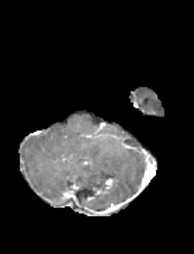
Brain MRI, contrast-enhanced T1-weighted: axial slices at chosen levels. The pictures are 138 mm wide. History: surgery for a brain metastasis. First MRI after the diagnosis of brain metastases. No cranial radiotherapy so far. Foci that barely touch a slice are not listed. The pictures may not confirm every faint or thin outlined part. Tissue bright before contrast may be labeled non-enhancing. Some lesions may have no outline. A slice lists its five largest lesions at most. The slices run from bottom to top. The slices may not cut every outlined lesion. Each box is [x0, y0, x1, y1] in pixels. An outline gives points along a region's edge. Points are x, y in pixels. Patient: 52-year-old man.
Slice 1: Enhancement along the surgical cavity in the cerebellum near the midline, 5 × 3 mm, outline 73,184 76,184 79,189 74,189 73,188; enhancement along the surgical cavity in the left medial cerebellum, 8 × 7 mm, outline 88,156 89,157 90,157 90,159 89,160 90,160 91,160 91,161 92,162 92,164 91,165 91,166 84,166 82,164 83,162 86,162 87,161 87,160 86,159 84,159 85,157 86,157; enhancing tissue at the cavity margin in the left cerebellar hemisphere, 15 × 4 mm in two parts, parts at outline 97,181 100,181 100,183 98,183 and outline 107,179 113,179 114,180 114,183 111,185 112,183 112,182 109,180 106,181; enhancing tissue at the cavity margin in the left cerebellar hemisphere, 2 mm, box [104, 192, 107, 194]; surgical cavity in the left cerebellar hemisphere, 30 × 16 mm; outline 107,180 112,181 112,188 91,203 84,203 82,198 76,198 71,189 81,189 83,185 82,181 87,181 89,185 90,181 94,183 99,183.
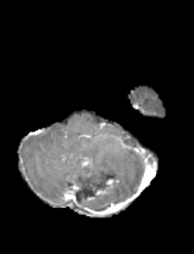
Slice 2: Enhancing tissue at the cavity margin in the cerebellum near the midline, 6 × 3 mm, outline 74,185 78,186 79,189 72,189 71,187; enhancement along the surgical cavity in the left medial cerebellum, 15 × 9 mm in two parts, parts at outline 84,157 88,157 92,160 91,169 87,167 83,169 81,168 81,160 and outline 88,173 91,173 90,177 87,176; enhancement along the surgical cavity in the left cerebellar hemisphere, 8 × 6 mm, outline 110,180 115,180 116,181 116,180 120,180 120,183 119,184 115,183 114,184 114,188 112,188 112,185; surgical cavity in the left cerebellar hemisphere, 34 × 18 mm; outline 100,172 105,172 110,176 117,174 115,179 111,181 112,188 104,195 100,196 92,202 85,203 82,195 77,196 71,189 80,189 81,179 84,179 85,177 90,179 91,186 97,185 100,182 101,178.
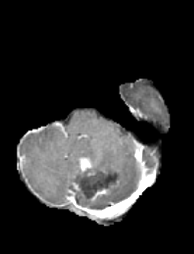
Slice 3: Metastatic lesion in the right cerebellar hemisphere, 9 × 6 mm, outline 23,154 26,155 26,163 20,166 20,156; enhancement along the surgical cavity in the left medial cerebellum, 16 × 11 mm in two parts, parts at outline 81,157 90,157 92,162 94,163 94,167 87,172 82,172 78,166 78,160 and outline 88,173 94,173 94,176 88,176; enhancement along the surgical cavity in the left cerebellar hemisphere, 6 × 3 mm, outline 104,189 107,189 108,192 107,193 101,193 100,191; surgical cavity in the left cerebellar hemisphere, 29 × 22 mm; outline 98,172 102,172 106,176 108,174 115,174 117,180 112,183 108,189 101,191 102,195 94,202 90,202 90,199 85,198 83,192 79,189 78,180 84,176 84,173 89,176 94,176.
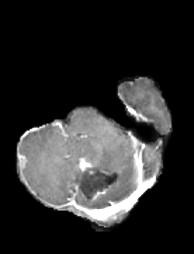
Slice 4: Enhancing lesion in the right cerebellar hemisphere, 10 × 7 mm, outline 19,156 25,156 27,160 23,169 19,168; enhancing tissue at the cavity margin in the left medial cerebellum, 15 × 11 mm in two parts, parts at outline 81,157 87,157 94,163 92,169 89,169 83,173 78,168 78,160 and outline 90,169 95,173 90,175; enhancement along the surgical cavity in the left cerebellar hemisphere, 2 mm, box [95, 193, 97, 195]; enhancing tissue at the cavity margin in the left cerebellar hemisphere, 5 mm, box [102, 188, 107, 193]; enhancing tissue at the cavity margin in the left cerebellar hemisphere, 2 mm, box [102, 172, 105, 173]; surgical cavity in the left cerebellar hemisphere, 30 × 25 mm; outline 95,167 107,176 113,173 117,173 118,177 111,186 102,192 101,196 94,202 88,202 83,198 83,193 78,188 76,179 81,179 87,169 94,169.
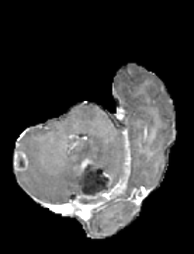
Slice 5: Enhancing lesion in the right cerebellar hemisphere, 17 × 13 mm, outline 14,151 23,151 29,158 29,168 25,172 14,170; enhancement along the surgical cavity in the left medial cerebellum, 12 × 6 mm, outline 84,159 92,160 92,164 90,164 84,172 80,172 80,165; enhancing tissue at the cavity margin in the left cerebellar hemisphere, 7 × 4 mm, outline 103,173 110,174 111,179 108,179 108,178 106,176 104,176; surgical cavity in the left cerebellar hemisphere, 27 × 23 mm; outline 88,164 92,164 94,169 101,169 102,172 110,179 111,185 109,189 102,191 103,194 95,202 91,202 92,200 88,195 84,195 82,189 83,188 78,184 78,180 83,175 84,169 87,168.
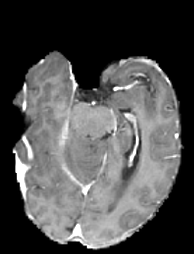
Slice 6: No metastasis recorded here.
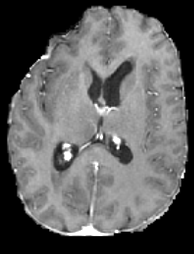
Slice 7: No lesion marked on this slice.
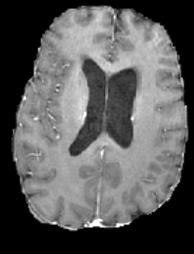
Slice 8: No lesion marked on this slice.
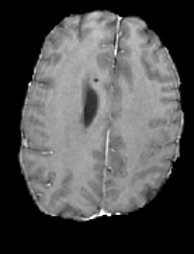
Slice 9: No metastasis is outlined at this level.
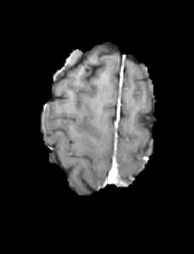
Slice 10: No metastasis recorded here.
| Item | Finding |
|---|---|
| Metastasis | single, 17 × 13 mm in the right cerebellar hemisphere, 1.3 mL |
| Cavity | in the left cerebellar hemisphere, 34 × 19 mm, with 1.2 mL of enhancing tissue at its margin |